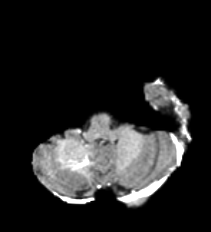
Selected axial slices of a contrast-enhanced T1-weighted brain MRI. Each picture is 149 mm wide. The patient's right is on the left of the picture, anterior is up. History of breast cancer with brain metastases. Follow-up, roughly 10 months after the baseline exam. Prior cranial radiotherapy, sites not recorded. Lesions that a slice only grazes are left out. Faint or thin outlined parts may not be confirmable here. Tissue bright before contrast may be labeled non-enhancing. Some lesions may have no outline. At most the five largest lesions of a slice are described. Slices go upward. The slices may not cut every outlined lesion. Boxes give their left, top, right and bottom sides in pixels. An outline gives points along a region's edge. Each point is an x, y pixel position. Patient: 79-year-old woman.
Slice 1: Enhancing tissue at the cavity margin in the brainstem, 5 × 3 mm, box left=93, top=133, right=99, bottom=138.
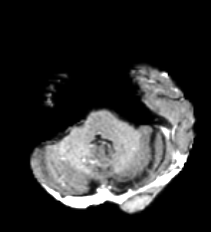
Slice 2: Enhancement along the surgical cavity in the brainstem, 3 mm, box left=97, top=131, right=101, bottom=133; surgical cavity in the brainstem, 6 × 5 mm; box left=95, top=133, right=102, bottom=139.
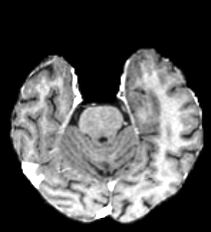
Slice 3: Lesion in the left temporal lobe, 3 mm, box left=188, top=125, right=191, bottom=128.
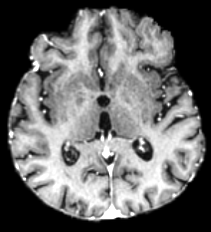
Slice 4: No metastasis is outlined at this level.
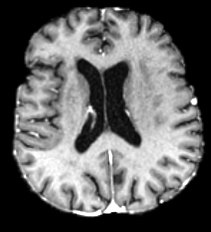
Slice 5: No metastasis is outlined at this level.
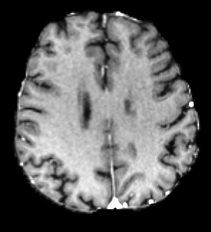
Slice 6: Poorly enhancing lesion in the right frontal lobe, 4 mm, box left=49, top=47, right=54, bottom=51.
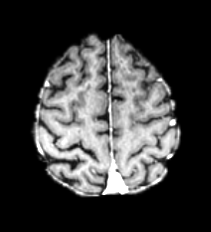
Slice 7: No metastasis is outlined at this level.
The exam shows two outlined metastases, 0.02 mL in all. The largest by volume lies in the right frontal lobe and measures 4 mm. Surgical cavity in the brainstem, 6 × 6 mm, with 0.03 mL of enhancing tissue at its margin.